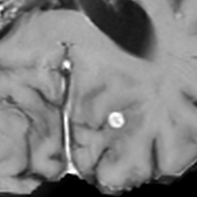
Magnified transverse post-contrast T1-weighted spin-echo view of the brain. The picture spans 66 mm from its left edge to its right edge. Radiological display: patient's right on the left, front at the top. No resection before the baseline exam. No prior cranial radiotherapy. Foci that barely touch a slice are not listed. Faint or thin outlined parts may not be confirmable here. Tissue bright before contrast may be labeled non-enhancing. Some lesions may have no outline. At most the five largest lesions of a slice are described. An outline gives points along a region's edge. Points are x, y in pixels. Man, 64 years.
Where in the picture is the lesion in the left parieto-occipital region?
Outline 110,108 121,109 125,120 122,127 108,126 105,116.
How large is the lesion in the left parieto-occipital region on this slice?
About 7 × 6 mm.
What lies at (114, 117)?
There is an enhancing nodule in the left parieto-occipital region, measuring 7 × 6 mm.